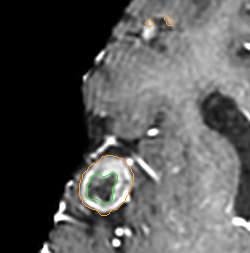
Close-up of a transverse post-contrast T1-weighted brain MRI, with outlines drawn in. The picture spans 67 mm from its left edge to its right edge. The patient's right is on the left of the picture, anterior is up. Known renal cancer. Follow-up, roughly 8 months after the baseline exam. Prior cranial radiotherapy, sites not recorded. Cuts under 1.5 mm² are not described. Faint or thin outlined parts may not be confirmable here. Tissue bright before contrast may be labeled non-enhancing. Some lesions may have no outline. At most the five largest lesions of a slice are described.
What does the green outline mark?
The non-enhancing core, 10 × 8 mm.
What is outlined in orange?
There is a metastatic lesion in the right frontotemporal region, measuring 16 × 13 mm. A non-enhancing core lies within it. In the right frontal lobe there is a metastatic lesion, 7 × 2 mm in two parts.